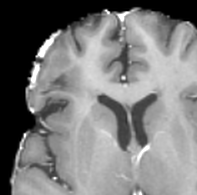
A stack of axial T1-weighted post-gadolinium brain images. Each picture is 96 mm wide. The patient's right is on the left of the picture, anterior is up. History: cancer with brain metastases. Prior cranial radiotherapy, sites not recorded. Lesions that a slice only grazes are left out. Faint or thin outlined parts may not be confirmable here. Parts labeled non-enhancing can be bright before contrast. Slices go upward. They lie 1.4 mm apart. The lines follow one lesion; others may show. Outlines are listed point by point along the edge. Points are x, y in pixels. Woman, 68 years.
Slice 1: the lesion has no outline here.
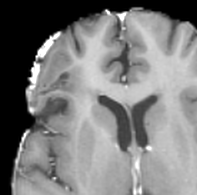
Slice 2: 10 × 7 mm, faint, outline 49,81 50,85 43,90 50,91 50,95 46,97 37,97 37,93 39,92 37,87 44,85.
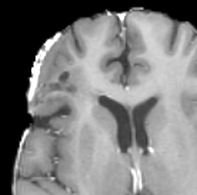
Slice 3: 18 mm long and up to 4 mm thick, faint, outline 61,90 70,90 71,93 69,96 42,97 39,100 36,100 36,97 39,96 41,93 48,93 51,91.
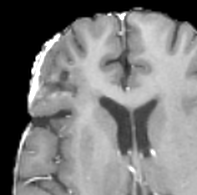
Slice 4: 19 mm long and up to 4 mm thick, faint, outline 71,90 74,90 74,93 71,96 59,97 57,100 42,100 40,97 36,99 36,96 39,96 41,93 53,93.
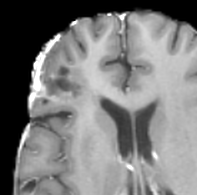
Slice 5: 13 mm long and up to 4 mm thick, outline 40,81 46,84 47,91 51,95 60,98 56,103 52,103 50,100 46,100 44,97 36,97 40,91.
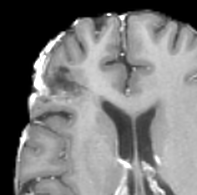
Slice 6: 14 × 9 mm in two parts, parts at outline 40,80 45,81 46,85 50,88 50,97 37,95 40,89 and outline 57,90 64,90 66,95 64,97 58,96 55,101 51,101 51,96 54,95.
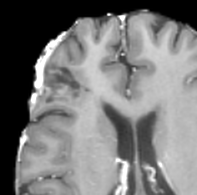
Slice 7: 14 × 9 mm in two parts, faint, parts at outline 40,82 45,83 48,87 51,87 54,95 48,96 46,92 38,93 40,89 and outline 65,86 67,86 67,91 61,96 57,90 59,90 62,87.
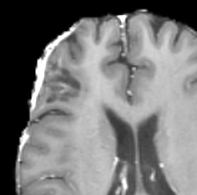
Slice 8: 7 × 6 mm, faint, outline 58,81 70,86 70,89 65,93 58,93 57,90 61,87 57,85.
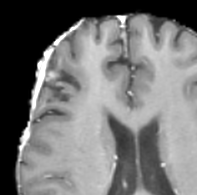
Slice 9: the lesion has no outline here.
The images show enhancement along the surgical cavity in the right frontal lobe. It extends over 19 mm in the axial plane and 10 mm in height; volume 0.39 mL.